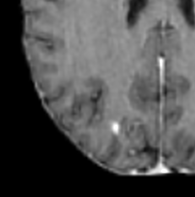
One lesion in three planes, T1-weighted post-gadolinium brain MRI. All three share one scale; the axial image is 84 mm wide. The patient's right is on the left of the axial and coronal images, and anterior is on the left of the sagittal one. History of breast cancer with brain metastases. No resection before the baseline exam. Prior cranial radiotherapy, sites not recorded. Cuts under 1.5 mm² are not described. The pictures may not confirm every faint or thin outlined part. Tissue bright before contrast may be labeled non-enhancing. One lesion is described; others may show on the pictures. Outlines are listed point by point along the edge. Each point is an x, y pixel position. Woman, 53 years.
Axial: 8 × 6 mm, outline 118,118 120,119 120,133 116,135 111,133 108,121.
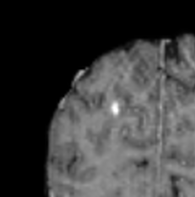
Coronal: 8 × 6 mm, outline 112,100 117,100 120,104 120,114 115,117 108,111 111,107.
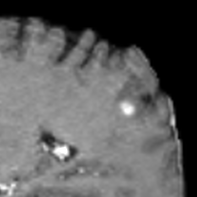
Sagittal: 8 × 7 mm, outline 120,100 129,100 133,103 136,107 135,113 129,117 122,115 118,111.
- The images show an enhancing lesion in the right parieto-occipital region.
- It measures 8 × 6 mm in the axial plane and 7 mm in total height, with a volume of 0.13 mL.